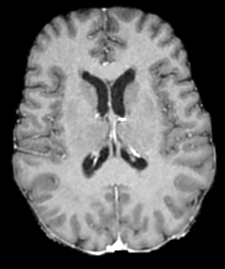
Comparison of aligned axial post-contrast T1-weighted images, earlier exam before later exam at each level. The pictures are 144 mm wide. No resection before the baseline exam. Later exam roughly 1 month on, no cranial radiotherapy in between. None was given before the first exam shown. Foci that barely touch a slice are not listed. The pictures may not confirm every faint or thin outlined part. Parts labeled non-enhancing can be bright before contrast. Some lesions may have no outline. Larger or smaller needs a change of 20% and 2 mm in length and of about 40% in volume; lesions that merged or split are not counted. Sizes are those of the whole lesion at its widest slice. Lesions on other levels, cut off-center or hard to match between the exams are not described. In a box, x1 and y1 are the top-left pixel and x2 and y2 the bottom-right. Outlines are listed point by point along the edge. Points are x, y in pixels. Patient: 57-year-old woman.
Level 1, earlier: lesion over the right parieto-occipital region, 50 mm, parts at (40, 219) and outline 47,228 62,239 71,244 74,244 75,248 56,238 52,238 and box x1=85 y1=250 x2=93 y2=253; lesion over the left parieto-occipital region, 41 mm, parts at outline 163,242 166,242 166,244 156,250 153,250 149,253 144,253 143,252 144,250 148,250 and outline 184,227 187,227 184,232 186,233 185,237 183,237 181,239 176,238 175,239 173,239 171,241 168,241 168,239 178,234 and box x1=189 y1=215 x2=195 y2=222.
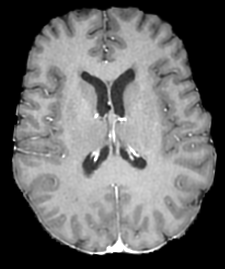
Level 1, later: the lesion over the right parieto-occipital region has a volume of 1.8 mL, previously 1.4 mL, parts at box x1=38 y1=217 x2=41 y2=222 and (55, 236) and box x1=98 y1=252 x2=103 y2=255; the lesion over the left parieto-occipital region has a volume of 1.4 mL, previously 1.3 mL, largest parts at box x1=135 y1=252 x2=141 y2=254 and outline 163,242 166,243 161,249 150,253 144,253 145,250 154,250 and (178, 235).
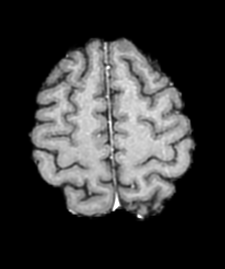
Level 2, earlier: no lesion outlined.
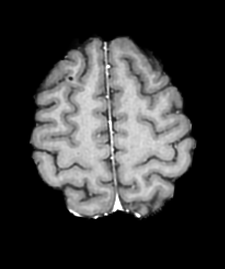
Level 2, later: the lesion at the surface of the right parietal region was not there before and measures 9 mm, outline 69,209 73,209 76,212 80,214 81,217 78,217 74,215 71,213.
Among the lesions described: one new.